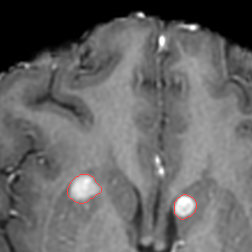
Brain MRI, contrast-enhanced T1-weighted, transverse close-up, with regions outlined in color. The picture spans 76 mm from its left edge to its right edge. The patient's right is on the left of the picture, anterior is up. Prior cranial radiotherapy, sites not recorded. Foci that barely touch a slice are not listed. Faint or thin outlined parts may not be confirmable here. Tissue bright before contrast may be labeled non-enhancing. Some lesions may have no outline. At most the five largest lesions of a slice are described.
Red: tumor.
Findings: There is an enhancing metastasis in the right deep gray matter, measuring 10 × 8 mm. An enhancing nodule in the left deep gray matter measures 7 × 7 mm.